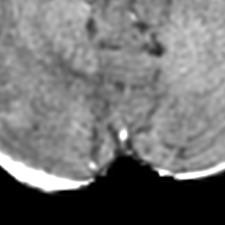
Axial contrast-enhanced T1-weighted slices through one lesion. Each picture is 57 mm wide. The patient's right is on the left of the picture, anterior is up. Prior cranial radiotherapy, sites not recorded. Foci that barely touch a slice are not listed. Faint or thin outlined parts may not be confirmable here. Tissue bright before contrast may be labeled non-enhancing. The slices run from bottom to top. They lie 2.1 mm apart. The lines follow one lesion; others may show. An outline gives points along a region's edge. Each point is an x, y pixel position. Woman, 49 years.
Slice 1: the lesion has no outline here.
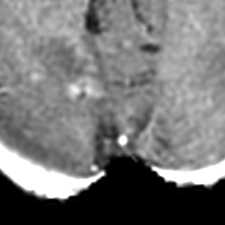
Slice 2: 9 × 7 mm, outline 77,76 93,77 99,83 101,96 97,99 70,99 68,84.
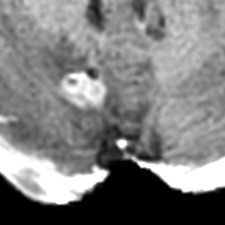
Slice 3: 12 × 10 mm, outline 70,71 89,71 100,78 107,86 107,98 98,107 73,106 60,90.
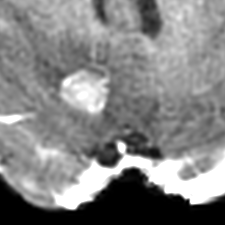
Slice 4: 13 × 11 mm, outline 72,71 95,71 107,78 107,106 98,115 75,110 60,98 63,78.
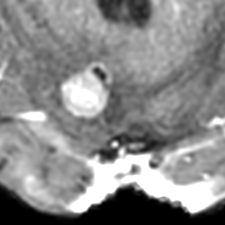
Slice 5: 13 × 13 mm, outline 87,67 107,86 107,106 93,119 71,115 59,95 63,80.
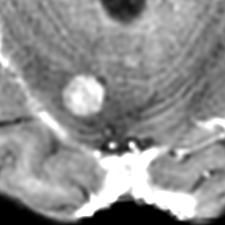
Slice 6: 12 × 11 mm, outline 86,71 106,87 107,101 93,115 77,116 69,110 62,88 71,77.
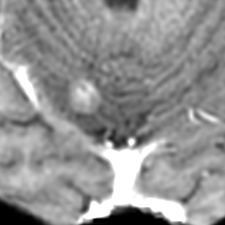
Slice 7: 9 × 8 mm, outline 76,79 91,79 99,86 101,98 95,110 74,109 71,86.
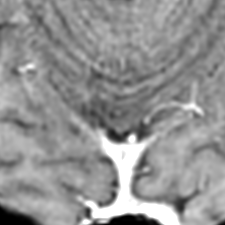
Slice 8: the lesion has no outline here.
The images show a metastasis in the right cerebellar hemisphere. It measures 13 × 13 mm in the axial plane and 13 mm in total height, with a volume of 1.0 mL.